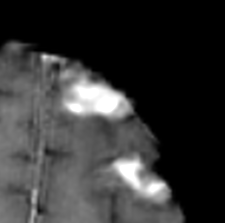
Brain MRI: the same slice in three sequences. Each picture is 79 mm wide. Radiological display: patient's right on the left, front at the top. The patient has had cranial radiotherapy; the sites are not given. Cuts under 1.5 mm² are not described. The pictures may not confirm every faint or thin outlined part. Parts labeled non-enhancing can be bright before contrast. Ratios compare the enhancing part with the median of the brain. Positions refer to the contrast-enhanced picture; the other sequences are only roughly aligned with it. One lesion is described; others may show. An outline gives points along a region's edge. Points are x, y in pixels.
Contrast-enhanced T1-weighted image.
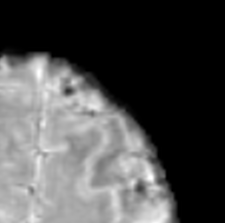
Susceptibility-weighted image.
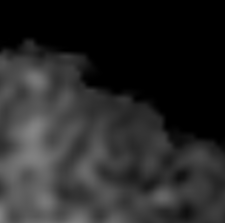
ASL perfusion image.
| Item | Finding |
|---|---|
| Lesion | enhancing mass in the left frontal lobe, 29 × 16 mm; outline 74,65 86,71 89,77 130,99 134,107 132,114 109,120 100,116 79,118 63,110 60,99 67,81 61,80 59,74 |
| Perfusion | ratio 0.5 |